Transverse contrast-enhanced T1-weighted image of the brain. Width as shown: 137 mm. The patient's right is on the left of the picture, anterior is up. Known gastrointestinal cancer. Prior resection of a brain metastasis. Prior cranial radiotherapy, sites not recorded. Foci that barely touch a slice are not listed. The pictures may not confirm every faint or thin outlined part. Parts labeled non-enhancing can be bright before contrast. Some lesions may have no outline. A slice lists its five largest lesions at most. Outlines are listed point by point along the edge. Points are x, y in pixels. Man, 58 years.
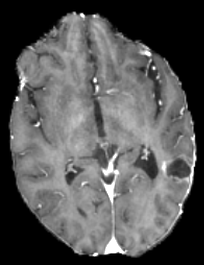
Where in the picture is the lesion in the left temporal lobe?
Outline (182, 153) (191, 160) (192, 178) (188, 182) (176, 184) (174, 181) (171, 182) (164, 178) (161, 163) (169, 157), leaving out outline (180, 158) (186, 162) (189, 162) (188, 166) (191, 168) (191, 174) (189, 175) (189, 177) (174, 180) (173, 178) (168, 177) (167, 165).
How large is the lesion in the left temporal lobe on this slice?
About 23 mm long and up to 4 mm thick.